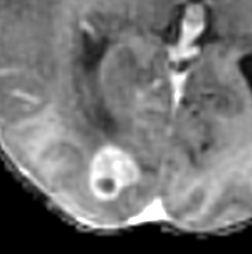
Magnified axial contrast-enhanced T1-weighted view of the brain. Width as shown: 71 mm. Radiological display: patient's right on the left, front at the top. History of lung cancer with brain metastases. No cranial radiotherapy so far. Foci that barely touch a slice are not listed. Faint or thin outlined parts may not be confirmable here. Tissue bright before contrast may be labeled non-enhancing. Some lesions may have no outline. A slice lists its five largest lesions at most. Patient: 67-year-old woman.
In the right occipital lobe there is an enhancing metastasis, 17 × 15 mm. It is partly non-enhancing.